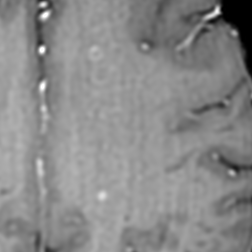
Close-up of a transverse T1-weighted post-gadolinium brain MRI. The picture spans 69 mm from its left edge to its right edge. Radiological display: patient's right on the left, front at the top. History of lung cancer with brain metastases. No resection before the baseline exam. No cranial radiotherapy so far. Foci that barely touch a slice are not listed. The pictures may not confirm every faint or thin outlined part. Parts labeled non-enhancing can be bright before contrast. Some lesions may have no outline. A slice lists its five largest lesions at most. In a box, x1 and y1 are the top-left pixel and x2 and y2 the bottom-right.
A poorly enhancing lesion, 5 mm, lies in the left frontal lobe. Location in the picture: box x1=88 y1=45 x2=104 y2=60. There is an enhancing nodule in the left parietal lobe, measuring 4 mm. Position: box x1=97 y1=190 x2=106 y2=203.